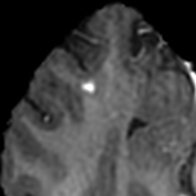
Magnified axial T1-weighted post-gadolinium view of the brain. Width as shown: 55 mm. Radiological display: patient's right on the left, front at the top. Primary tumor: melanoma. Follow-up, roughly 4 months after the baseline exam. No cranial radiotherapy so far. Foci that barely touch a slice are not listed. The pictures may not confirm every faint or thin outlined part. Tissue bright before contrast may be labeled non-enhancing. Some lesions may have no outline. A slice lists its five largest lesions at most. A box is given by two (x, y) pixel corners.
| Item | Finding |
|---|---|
| Lesion 1 | metastasis in the right temporal lobe, 5 mm, with a part labeled non-enhancing; box (82, 80)-(97, 97) |